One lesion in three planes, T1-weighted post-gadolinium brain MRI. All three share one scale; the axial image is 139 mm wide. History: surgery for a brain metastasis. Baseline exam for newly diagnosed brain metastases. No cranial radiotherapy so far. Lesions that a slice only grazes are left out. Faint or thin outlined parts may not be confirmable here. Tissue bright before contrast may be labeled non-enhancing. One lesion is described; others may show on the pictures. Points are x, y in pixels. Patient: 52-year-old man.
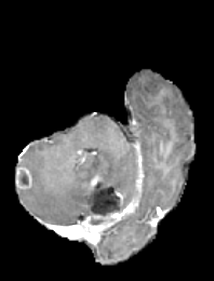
Axial: 16 × 13 mm, (23, 178).
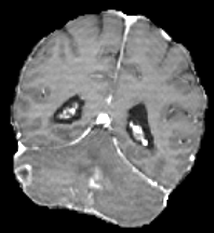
Coronal: 15 × 13 mm, (23, 173).
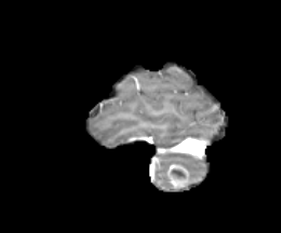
Sagittal: 17 × 15 mm, (178, 175).
Findings: There is an enhancing metastasis in the right cerebellar hemisphere. Overall size: 16 × 13 mm axially, 14 mm craniocaudally; volume 1.3 mL. The non-enhancing core makes up 22% of its volume.